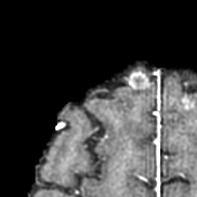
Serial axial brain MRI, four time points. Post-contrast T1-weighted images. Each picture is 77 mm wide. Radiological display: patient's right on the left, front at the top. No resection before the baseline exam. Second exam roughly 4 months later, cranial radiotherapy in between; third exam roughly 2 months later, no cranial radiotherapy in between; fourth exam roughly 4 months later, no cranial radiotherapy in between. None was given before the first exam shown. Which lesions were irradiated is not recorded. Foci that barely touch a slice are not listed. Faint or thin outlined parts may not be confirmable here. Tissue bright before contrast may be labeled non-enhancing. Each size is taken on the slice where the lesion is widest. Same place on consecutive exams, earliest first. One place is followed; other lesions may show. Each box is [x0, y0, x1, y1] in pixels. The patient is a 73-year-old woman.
First exam: 10 × 9 mm, 0.36 mL, box [127, 70, 149, 92].
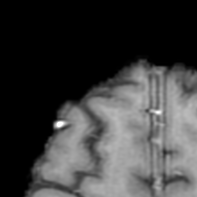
Second exam: no lesion outlined at this place.
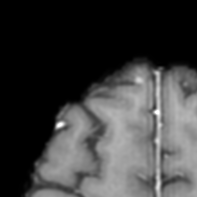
Third exam: 4 mm, 0.04 mL, box [134, 77, 144, 86].
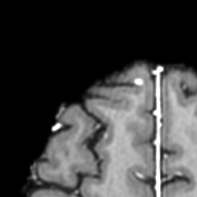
Fourth exam: 5 mm, 0.05 mL, box [133, 79, 144, 88].
Target: a lesion in the right frontal lobe. On the second exam, it has no outline now; it measured 10 mm. On the third exam, it has an outline again (4 mm). On the fourth exam, it measures 5 mm against 4 mm before (volume 0.04 to 0.05 mL).